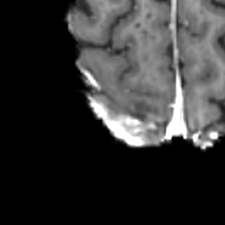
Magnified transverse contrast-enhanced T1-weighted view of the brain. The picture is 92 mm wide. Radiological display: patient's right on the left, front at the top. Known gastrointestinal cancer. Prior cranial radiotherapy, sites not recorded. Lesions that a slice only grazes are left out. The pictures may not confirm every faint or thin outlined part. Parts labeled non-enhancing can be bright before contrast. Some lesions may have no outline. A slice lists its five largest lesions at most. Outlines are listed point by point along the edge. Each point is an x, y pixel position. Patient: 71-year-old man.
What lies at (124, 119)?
There is enhancement along the surgical cavity over the right frontoparietal region, measuring 16 mm long and up to 5 mm thick.
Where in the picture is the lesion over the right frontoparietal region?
Outline (121, 114) (130, 115) (130, 123) (136, 126) (146, 126) (147, 121) (144, 117) (151, 114) (156, 129) (142, 134) (133, 134) (122, 130) (118, 120).